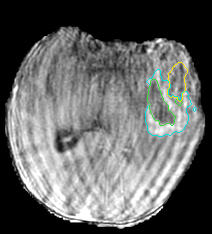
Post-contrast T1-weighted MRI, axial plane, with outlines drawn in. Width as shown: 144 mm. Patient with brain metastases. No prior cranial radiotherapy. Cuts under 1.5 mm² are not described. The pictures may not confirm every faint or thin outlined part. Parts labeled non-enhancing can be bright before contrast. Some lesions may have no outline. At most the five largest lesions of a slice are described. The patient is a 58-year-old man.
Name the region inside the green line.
The non-enhancing core, 34 × 14 mm.
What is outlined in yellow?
Postoperative cavity in the left temporal lobe, 26 × 14 mm.
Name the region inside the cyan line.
Enhancing tissue at the cavity margin, 45 × 35 mm in two parts, lies in the left cerebral hemisphere. It is partly non-enhancing.